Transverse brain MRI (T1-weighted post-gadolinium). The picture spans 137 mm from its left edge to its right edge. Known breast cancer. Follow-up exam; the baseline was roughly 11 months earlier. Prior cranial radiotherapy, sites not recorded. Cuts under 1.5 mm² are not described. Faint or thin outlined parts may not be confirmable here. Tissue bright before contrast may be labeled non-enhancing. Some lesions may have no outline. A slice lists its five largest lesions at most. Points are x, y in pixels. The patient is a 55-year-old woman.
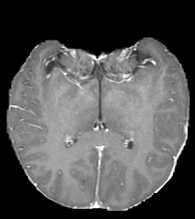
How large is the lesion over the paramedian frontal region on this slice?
About 14 mm long and up to 4 mm thick.
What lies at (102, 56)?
There is a plaque-like enhancing deposit over the paramedian frontal region, measuring 14 mm long and up to 4 mm thick.